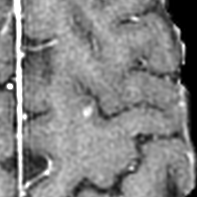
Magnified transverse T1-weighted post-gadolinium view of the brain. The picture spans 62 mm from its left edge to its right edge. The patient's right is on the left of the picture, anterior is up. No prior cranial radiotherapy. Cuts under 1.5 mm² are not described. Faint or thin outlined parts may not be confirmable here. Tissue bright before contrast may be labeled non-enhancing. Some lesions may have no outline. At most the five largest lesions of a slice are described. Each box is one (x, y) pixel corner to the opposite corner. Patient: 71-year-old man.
{"lesion 1": "enhancing metastasis in the left frontal lobe, 4 mm; box (82, 106) to (93, 118)"}